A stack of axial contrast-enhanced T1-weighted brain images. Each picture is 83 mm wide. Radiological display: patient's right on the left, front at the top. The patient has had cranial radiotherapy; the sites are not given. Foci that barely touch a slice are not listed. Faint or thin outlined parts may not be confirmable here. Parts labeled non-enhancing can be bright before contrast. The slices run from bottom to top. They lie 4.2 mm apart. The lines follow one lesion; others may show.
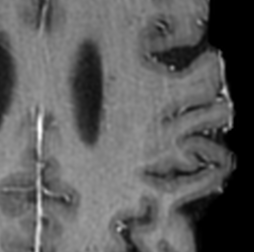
Slice 1: the lesion has no outline here.
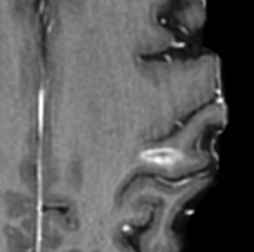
Slice 2: 15 × 9 mm.
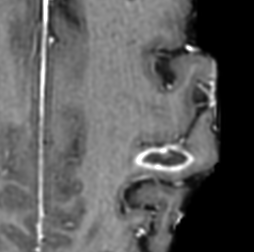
Slice 3: 21 × 10 mm, with a non-enhancing core.
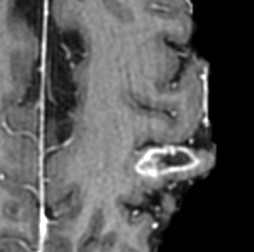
Slice 4: 22 × 11 mm, with a non-enhancing core.
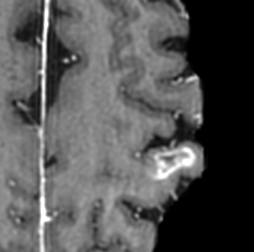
Slice 5: 18 × 10 mm, with a non-enhancing core.
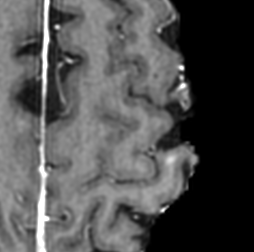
Slice 6: 5 × 5 mm.
The images show an enhancing mass in the left frontoparietal region. Overall size: 22 × 11 mm axially, 20 mm craniocaudally; volume 2.2 mL. About 23% of the lesion does not enhance.